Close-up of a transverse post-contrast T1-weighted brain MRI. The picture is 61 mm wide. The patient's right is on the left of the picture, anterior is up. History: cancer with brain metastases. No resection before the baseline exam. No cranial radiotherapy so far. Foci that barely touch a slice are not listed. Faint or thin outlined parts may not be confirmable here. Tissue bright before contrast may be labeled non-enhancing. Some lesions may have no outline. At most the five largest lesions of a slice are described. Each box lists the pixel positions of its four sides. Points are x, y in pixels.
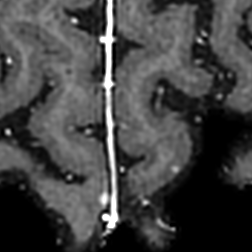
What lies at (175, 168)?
An enhancing nodule, 3 mm, lies in the left frontoparietal region.
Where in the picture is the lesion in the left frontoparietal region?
Box left=170, top=164, right=181, bottom=173.